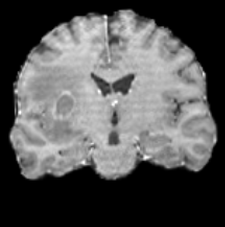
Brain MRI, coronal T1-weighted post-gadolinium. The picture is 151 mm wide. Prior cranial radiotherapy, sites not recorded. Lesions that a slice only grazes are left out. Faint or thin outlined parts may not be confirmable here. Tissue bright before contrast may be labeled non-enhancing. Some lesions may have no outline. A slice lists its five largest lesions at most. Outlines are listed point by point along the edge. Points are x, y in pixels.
In the right cerebral hemisphere there is a poorly enhancing lesion, 22 × 17 mm. Location in the picture: outline 60,91 71,91 76,98 76,112 66,120 55,120 50,113 53,100.